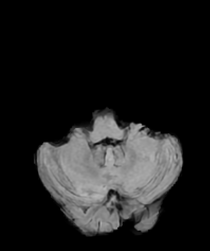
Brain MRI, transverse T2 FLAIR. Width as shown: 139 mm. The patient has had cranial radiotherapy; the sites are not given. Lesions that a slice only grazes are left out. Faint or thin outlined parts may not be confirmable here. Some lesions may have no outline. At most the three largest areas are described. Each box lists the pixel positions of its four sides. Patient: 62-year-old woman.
Findings: A lesion of 15 × 8 mm in the right cerebellar hemisphere has surrounding bright signal, in keeping with edema, over 21 × 10 mm. Extent of the bright signal: box left=76, top=184, right=107, bottom=200.
Impression: Perilesional edema.